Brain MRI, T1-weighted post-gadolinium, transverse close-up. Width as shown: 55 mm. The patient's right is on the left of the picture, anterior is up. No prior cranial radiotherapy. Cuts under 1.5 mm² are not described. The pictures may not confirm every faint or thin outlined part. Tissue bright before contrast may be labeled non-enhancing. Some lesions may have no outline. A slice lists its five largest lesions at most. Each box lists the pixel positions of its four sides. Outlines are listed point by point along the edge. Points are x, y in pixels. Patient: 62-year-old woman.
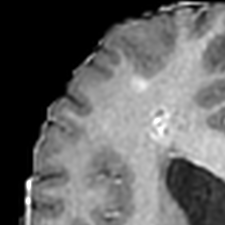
There is an enhancing metastasis in the right frontal lobe, measuring 4 mm. Position: box left=132, top=76, right=149, bottom=90. An enhancing lesion, 10 × 6 mm, lies in the right frontal lobe. Position: outline (156, 109) (169, 113) (167, 136) (172, 144) (168, 148) (151, 139) (156, 132) (152, 125).